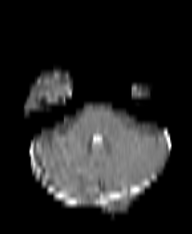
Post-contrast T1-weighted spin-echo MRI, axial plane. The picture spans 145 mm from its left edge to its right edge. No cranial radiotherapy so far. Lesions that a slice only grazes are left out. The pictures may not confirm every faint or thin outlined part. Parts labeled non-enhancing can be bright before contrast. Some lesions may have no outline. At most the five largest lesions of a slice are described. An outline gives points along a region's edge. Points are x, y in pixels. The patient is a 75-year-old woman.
There is a metastasis near the midline, measuring 9 × 8 mm. Position: outline 97,131 102,134 101,141 93,141 92,139 93,132.